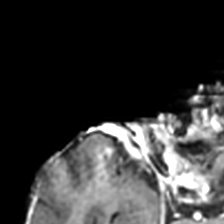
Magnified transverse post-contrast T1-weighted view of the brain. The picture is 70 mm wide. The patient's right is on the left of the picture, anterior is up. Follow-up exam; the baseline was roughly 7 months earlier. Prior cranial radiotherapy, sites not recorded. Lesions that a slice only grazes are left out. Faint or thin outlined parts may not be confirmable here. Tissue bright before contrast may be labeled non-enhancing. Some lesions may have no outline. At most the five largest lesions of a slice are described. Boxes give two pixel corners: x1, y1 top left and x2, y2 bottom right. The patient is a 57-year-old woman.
- A metastasis, 4 mm, lies in the right temporal lobe. Location in the picture: box x1=104 y1=147 x2=113 y2=158.